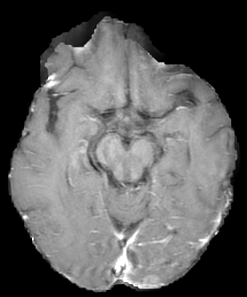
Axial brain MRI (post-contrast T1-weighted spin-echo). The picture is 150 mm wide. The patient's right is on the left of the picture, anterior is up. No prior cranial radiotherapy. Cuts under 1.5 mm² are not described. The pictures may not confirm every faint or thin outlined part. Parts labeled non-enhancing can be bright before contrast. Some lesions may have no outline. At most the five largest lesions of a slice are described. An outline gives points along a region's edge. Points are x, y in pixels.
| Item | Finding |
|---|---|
| Lesion 1 | faint lesion in the left occipital lobe, 12 × 10 mm; outline 152,272 159,275 159,285 142,286 144,284 142,281 143,277 |